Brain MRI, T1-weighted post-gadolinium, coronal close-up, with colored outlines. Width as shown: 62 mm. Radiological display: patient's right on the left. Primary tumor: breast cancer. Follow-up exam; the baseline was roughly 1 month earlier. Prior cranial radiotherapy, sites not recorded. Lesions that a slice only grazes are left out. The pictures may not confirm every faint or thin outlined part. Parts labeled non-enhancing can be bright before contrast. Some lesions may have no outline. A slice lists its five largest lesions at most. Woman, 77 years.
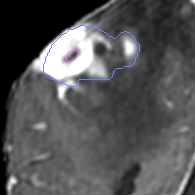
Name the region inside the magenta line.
The non-enhancing core, 4 mm.
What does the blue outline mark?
There is an enhancing lesion in the right parietal lobe, measuring 31 × 19 mm. A small part of it does not enhance.